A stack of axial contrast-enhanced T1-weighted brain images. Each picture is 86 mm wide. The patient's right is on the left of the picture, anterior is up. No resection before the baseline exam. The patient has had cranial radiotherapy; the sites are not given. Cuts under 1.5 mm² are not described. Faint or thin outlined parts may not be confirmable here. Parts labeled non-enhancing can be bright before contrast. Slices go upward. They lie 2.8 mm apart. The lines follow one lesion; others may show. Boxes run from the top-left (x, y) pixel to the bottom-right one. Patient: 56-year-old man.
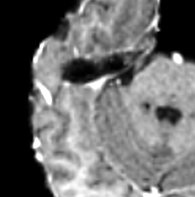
Slice 1: the lesion has no outline here.
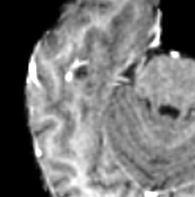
Slice 2: 7 × 3 mm, box (26, 76) to (32, 91).
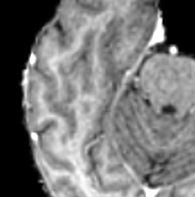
Slice 3: 16 mm long and up to 3 mm thick, box (22, 65) to (28, 101).
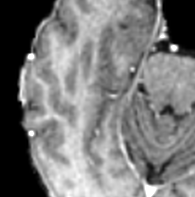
Slice 4: 16 mm long and up to 4 mm thick, box (20, 68) to (27, 105).
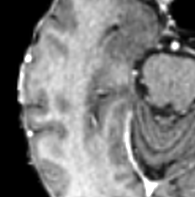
Slice 5: 17 mm long and up to 4 mm thick, box (17, 65) to (24, 104).
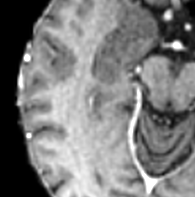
Slice 6: 16 mm long and up to 4 mm thick, box (17, 71) to (24, 106).
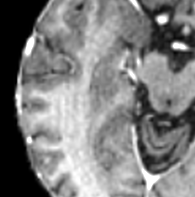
Slice 7: 18 mm long and up to 4 mm thick, box (15, 74) to (22, 114).
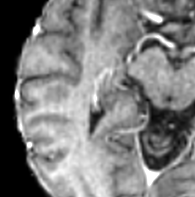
Slice 8: 23 mm from end to end in two parts, parts at box (15, 80) to (20, 103) and box (17, 112) to (22, 131).
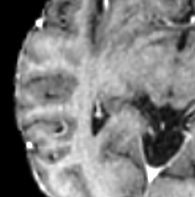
Slice 9: 4 mm, box (15, 86) to (17, 96).
The images show a sheet-like enhancing lesion over the right temporal region. It extends over 23 mm in the axial plane and 20 mm in height; volume 0.67 mL.